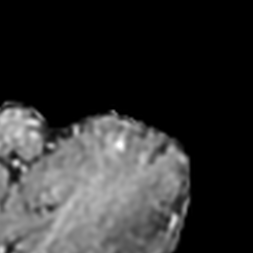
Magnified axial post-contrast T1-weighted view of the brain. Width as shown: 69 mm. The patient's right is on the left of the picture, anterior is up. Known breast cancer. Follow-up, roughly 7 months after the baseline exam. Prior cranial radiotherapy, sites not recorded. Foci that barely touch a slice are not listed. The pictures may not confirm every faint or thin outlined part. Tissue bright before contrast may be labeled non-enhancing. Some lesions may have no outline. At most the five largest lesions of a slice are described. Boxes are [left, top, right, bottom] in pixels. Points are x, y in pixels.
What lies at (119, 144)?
There is an enhancing lesion in the left cerebellar hemisphere, measuring 5 × 4 mm.
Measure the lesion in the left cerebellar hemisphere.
About 5 × 4 mm.
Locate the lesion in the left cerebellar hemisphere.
Box [112, 134, 126, 151].